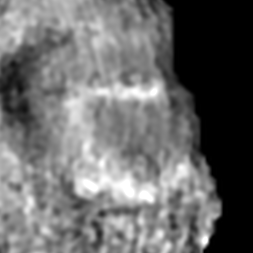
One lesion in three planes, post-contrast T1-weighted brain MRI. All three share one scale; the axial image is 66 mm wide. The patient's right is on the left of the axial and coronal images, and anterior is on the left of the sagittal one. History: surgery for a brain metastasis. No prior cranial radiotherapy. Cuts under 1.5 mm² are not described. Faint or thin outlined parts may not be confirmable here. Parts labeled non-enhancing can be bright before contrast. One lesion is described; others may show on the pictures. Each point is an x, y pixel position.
Axial: 39 mm long and up to 12 mm thick, (93, 172).
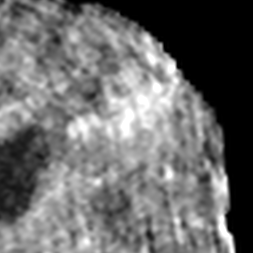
Coronal: 33 × 24 mm, (138, 108).
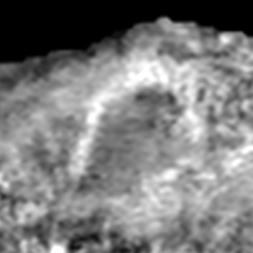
Sagittal: 39 mm long and up to 9 mm thick, (184, 79).
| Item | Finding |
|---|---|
| Lesion | enhancement along the surgical cavity in the left frontal lobe |
| Size | 39 mm in the axial plane and 28 mm in height, 6.6 mL |